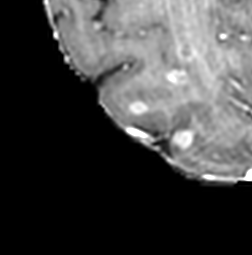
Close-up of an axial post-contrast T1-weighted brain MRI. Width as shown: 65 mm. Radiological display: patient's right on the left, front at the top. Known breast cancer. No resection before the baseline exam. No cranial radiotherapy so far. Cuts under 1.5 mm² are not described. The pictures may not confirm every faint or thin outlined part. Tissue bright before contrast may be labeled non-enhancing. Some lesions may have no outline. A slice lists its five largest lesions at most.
A metastasis in the right parietal lobe measures 5 mm. An enhancing metastasis in the right frontoparietal region measures 12 × 7 mm in two parts. In the right parietal lobe there is a metastasis, 6 × 6 mm.